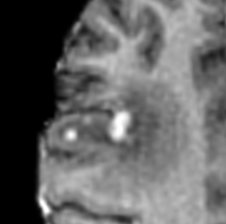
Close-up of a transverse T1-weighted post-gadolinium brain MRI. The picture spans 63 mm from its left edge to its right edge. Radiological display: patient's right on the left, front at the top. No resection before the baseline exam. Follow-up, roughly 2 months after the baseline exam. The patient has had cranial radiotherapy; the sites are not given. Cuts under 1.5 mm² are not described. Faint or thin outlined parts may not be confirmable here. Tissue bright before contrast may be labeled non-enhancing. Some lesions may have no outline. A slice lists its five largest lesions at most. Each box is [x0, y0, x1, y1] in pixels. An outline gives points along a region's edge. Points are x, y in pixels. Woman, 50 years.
- An enhancing nodule, 5 × 4 mm, lies in the right frontal lobe. In the picture: outline 66,126 77,128 77,139 74,143 61,139.
- A lesion, 4 mm, lies in the right frontal lobe. It barely stands out from the surrounding brain here. Location in the picture: box [82, 115, 95, 127].
- In the right frontal lobe there is an enhancing lesion, 11 × 9 mm. Position: outline 118,107 126,107 132,113 130,130 135,137 131,145 107,139 107,123.